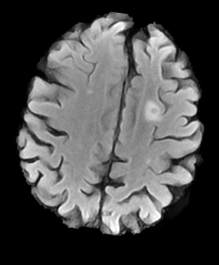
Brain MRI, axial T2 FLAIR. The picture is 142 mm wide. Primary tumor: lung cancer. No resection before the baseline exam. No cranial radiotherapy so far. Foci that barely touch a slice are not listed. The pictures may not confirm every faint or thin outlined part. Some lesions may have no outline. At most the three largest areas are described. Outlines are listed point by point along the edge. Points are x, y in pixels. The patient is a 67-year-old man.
A lesion of 3 mm in the left frontal lobe has surrounding bright signal, in keeping with edema, over 15 × 12 mm. Extent of the bright signal: outline 150,100 158,104 161,108 161,121 152,122 146,120 144,110 146,108 146,103.